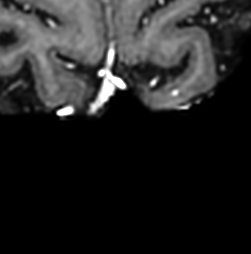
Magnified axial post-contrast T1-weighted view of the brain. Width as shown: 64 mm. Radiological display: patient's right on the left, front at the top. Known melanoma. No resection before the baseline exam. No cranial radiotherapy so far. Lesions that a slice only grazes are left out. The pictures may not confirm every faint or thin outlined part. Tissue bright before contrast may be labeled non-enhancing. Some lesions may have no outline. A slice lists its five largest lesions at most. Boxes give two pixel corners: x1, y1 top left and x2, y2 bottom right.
There is an enhancing metastasis in the left parietal lobe, measuring 3 mm. Location in the picture: box x1=170 y1=90 x2=180 y2=97.